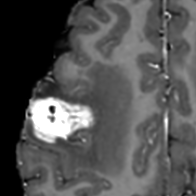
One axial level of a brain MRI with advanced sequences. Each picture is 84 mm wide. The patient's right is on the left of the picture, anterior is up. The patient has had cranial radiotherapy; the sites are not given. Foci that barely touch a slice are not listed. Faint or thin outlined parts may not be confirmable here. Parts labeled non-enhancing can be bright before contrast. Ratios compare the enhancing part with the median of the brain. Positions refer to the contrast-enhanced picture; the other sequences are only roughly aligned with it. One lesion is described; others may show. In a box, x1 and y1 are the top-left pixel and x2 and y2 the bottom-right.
T1-weighted post-gadolinium image.
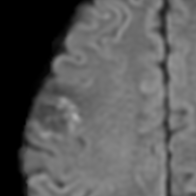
Diffusion-weighted image.
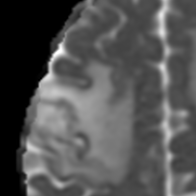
ADC map.
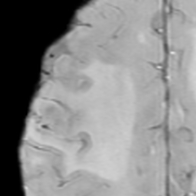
Susceptibility-weighted image.
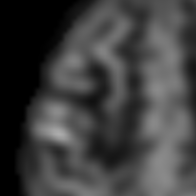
Arterial spin labeling perfusion image.
- In the right frontoparietal region there is a metastasis, 30 × 22 mm. It is partly non-enhancing. Position: box x1=29 y1=96 x2=94 y2=143.
- The ADC of the enhancing part is about 1.7 times that of brain.
- The ASL signal of the enhancing part is about 1.2 times that of brain.